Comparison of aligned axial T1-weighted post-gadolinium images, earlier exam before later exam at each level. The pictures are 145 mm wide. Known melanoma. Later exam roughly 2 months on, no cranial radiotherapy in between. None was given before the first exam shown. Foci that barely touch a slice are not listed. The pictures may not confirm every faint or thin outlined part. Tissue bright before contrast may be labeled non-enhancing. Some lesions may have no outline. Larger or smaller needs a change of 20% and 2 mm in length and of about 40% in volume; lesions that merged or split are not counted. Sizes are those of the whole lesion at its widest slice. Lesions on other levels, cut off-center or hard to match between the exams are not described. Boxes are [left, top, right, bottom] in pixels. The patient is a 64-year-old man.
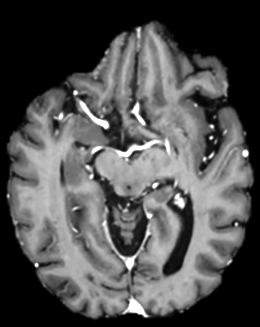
Level 1, earlier: no lesion outlined.
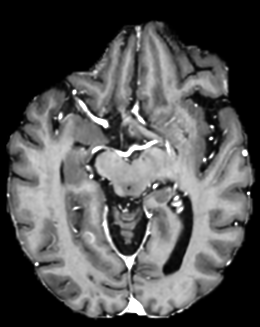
Level 1, later: the lesion in the right occipital lobe has newly appeared (9 mm), box [83, 231, 97, 244].
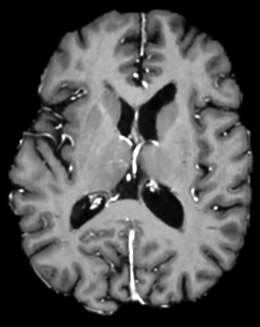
Level 2, earlier: no lesion outlined.
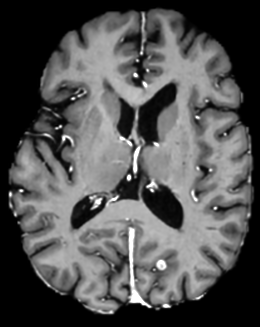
Level 2, later: the lesion in the left parieto-occipital region is new, measuring 8 mm, box [155, 258, 167, 270].
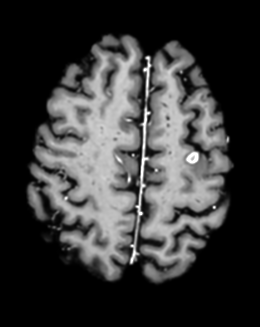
Level 3, earlier: no outline yet at the place of the later lesion.
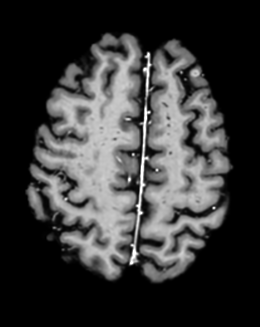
Level 3, later: the lesion in the left frontal region is new, measuring 6 mm, box [189, 69, 200, 77].
- Among the lesions described: three new.